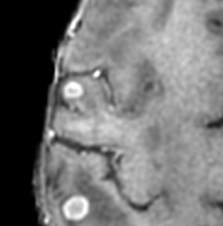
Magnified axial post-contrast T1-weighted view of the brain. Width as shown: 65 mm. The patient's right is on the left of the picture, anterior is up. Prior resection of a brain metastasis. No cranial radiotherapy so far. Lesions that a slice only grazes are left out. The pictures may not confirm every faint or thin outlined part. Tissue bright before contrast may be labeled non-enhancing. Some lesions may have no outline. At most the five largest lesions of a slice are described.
Findings: An enhancing nodule in the right frontal lobe measures 7 × 6 mm. An enhancing nodule, 8 × 7 mm, lies in the right parietal lobe.
Impression: Multiple brain metastases.